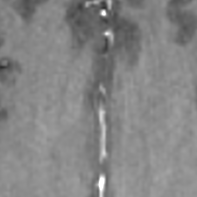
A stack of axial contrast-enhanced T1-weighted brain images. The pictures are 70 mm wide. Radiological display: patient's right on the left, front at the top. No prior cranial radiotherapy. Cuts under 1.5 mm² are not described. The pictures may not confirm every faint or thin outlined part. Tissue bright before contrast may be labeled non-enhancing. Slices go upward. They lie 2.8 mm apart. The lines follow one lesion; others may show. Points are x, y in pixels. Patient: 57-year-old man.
Slice 1: the lesion has no outline here.
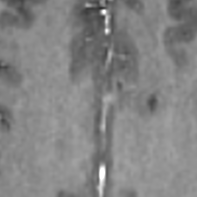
Slice 2: 11 × 4 mm in two parts, parts at (108, 97) and (115, 81).
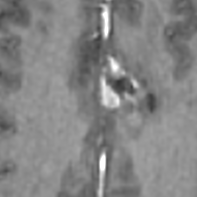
Slice 3: 27 × 17 mm, (126, 104).
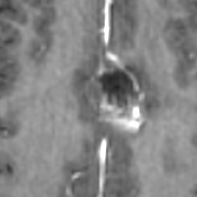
Slice 4: 30 mm long and up to 7 mm thick, (131, 123).
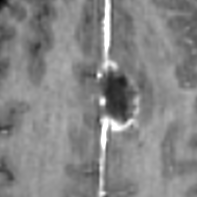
Slice 5: 27 mm long and up to 5 mm thick, (107, 120).
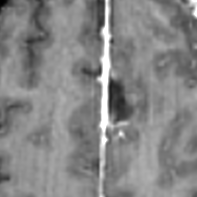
Slice 6: 23 × 14 mm in two parts, faint, parts at (112, 72) and (133, 96).
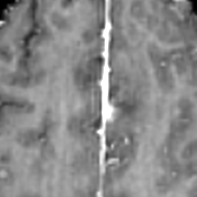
Slice 7: 16 × 8 mm in two parts, parts at (113, 112) and (109, 77).
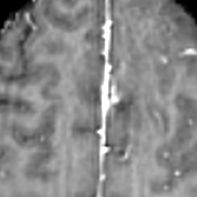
Slice 8: 12 mm long and up to 4 mm thick, (116, 94).
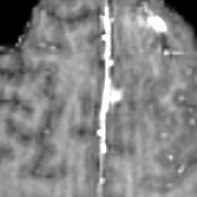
Slice 9: 8 × 6 mm, (113, 93).
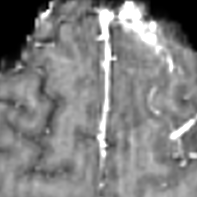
Slice 10: the lesion has no outline here.
- The images show enhancement along the surgical cavity in the left cerebral hemisphere.
- It extends over 30 mm in the axial plane and 22 mm in height; volume 2.2 mL.